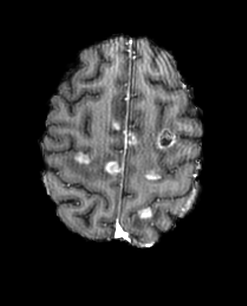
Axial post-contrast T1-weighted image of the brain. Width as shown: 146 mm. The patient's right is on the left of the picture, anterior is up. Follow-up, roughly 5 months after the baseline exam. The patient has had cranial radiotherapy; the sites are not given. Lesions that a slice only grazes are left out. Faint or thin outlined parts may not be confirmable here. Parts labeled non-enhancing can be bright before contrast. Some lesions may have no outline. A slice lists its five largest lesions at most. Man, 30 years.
Seven metastases lie at this level. A metastasis in the right frontal lobe measures 10 × 7 mm. There is an enhancing lesion in the right frontal lobe, measuring 10 × 9 mm. An enhancing nodule in the left frontoparietal region measures 9 × 8 mm. An enhancing metastasis in the left frontal lobe measures 9 × 8 mm. A metastatic lesion, 14 × 12 mm, lies in the left frontal lobe. It is partly non-enhancing.